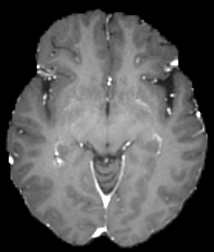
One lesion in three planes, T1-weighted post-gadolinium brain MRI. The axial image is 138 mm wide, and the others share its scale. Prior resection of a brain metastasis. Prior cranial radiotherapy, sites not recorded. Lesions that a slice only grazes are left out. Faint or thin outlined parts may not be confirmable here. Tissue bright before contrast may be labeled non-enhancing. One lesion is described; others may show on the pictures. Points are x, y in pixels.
Axial: 8 × 7 mm, (60, 162).
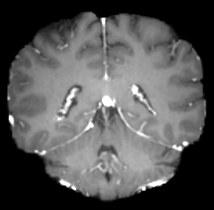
Coronal: 9 × 6 mm, faint, (59, 119).
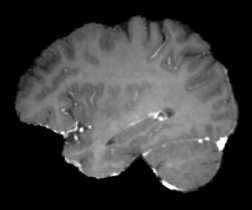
Sagittal: 7 × 5 mm, (160, 118).
The images show an enhancing lesion in the right cerebral hemisphere. It measures 8 × 7 mm in the axial plane and 4 mm in total height, with a volume of 0.08 mL.